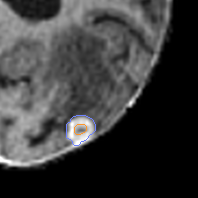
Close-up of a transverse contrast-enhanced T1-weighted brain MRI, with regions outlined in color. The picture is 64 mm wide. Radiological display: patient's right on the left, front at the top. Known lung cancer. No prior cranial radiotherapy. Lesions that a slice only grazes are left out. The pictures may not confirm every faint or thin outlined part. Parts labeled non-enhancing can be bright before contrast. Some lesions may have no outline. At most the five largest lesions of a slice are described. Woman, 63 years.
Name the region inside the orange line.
The non-enhancing core, 4 mm.
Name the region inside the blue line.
In the left parieto-occipital region there is an enhancing lesion, 10 × 8 mm. Its center does not enhance.